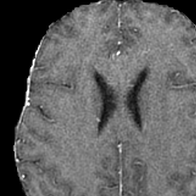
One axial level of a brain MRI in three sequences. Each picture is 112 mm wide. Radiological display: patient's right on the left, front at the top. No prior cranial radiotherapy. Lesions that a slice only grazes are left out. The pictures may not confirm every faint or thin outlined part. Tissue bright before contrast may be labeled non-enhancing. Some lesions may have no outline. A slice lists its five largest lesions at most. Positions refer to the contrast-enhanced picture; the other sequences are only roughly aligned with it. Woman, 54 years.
Contrast-enhanced T1-weighted image.
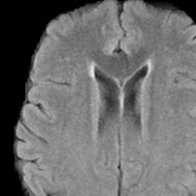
T2 FLAIR image.
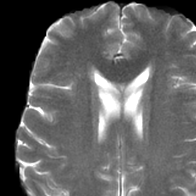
T2-weighted image.
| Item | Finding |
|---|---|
| Lesion 1 | thin, surface-based enhancing metastasis over the right frontotemporal region, 77 mm long and up to 4 mm thick |